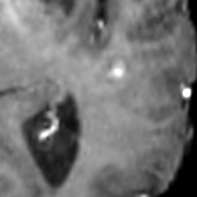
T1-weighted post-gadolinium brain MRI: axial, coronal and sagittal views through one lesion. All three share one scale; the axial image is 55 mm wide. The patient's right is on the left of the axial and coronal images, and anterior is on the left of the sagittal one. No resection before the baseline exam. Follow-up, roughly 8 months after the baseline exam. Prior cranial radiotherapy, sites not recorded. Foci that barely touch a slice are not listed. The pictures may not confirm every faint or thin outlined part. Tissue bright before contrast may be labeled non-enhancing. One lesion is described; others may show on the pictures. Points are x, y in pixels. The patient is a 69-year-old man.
Axial: 8 × 6 mm, (117, 72).
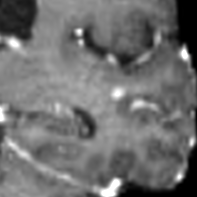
Coronal: 6 × 5 mm, (115, 93).
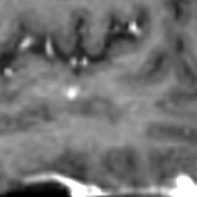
Sagittal: 6 × 5 mm, (71, 93).
- There is an enhancing lesion in the left temporal lobe.
- Overall size: 8 × 6 mm axially, 4 mm craniocaudally; volume 0.07 mL.